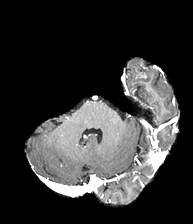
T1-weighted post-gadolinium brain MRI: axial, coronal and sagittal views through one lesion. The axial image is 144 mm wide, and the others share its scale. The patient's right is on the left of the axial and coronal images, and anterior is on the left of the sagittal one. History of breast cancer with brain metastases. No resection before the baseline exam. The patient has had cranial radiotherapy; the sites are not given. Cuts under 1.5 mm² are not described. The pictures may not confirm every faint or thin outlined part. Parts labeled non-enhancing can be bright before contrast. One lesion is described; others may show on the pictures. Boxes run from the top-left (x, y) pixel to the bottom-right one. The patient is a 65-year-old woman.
Axial: 11 × 8 mm in three parts, parts at box (135, 69) to (138, 72) and box (135, 75) to (138, 79) and box (139, 72) to (147, 79).
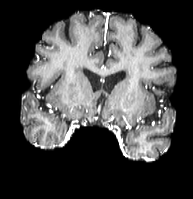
Coronal: 6 × 5 mm, box (140, 149) to (147, 155).
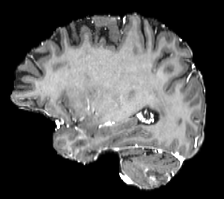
Sagittal: 10 × 4 mm in two parts, parts at box (67, 152) to (72, 157) and box (75, 150) to (79, 153).
Findings: There is an enhancing lesion in the left temporal lobe. Overall size: 11 × 8 mm axially, 6 mm craniocaudally; volume 0.10 mL.